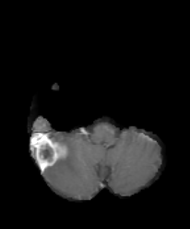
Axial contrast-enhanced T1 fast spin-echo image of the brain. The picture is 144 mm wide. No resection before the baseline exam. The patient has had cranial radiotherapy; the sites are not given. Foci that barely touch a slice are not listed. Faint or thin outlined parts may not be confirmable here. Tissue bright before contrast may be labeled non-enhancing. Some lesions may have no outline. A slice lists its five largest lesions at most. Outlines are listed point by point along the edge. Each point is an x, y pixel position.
A ring-enhancing lesion, 26 × 26 mm, lies near the tentorium on the right. It is partly non-enhancing. In the picture: outline 43,136 59,142 60,147 67,150 67,155 65,158 61,157 54,166 41,170 35,162 34,146.